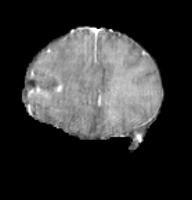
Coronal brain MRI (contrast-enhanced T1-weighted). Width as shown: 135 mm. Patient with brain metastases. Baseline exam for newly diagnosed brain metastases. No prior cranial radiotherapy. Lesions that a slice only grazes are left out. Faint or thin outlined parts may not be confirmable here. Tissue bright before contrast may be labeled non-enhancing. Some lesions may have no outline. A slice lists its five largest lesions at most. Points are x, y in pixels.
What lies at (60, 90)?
Enhancing tissue at the cavity margin, 25 × 12 mm in four parts, lies in the right cerebral hemisphere.